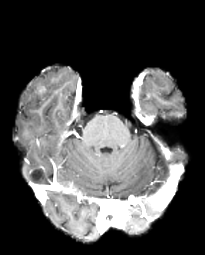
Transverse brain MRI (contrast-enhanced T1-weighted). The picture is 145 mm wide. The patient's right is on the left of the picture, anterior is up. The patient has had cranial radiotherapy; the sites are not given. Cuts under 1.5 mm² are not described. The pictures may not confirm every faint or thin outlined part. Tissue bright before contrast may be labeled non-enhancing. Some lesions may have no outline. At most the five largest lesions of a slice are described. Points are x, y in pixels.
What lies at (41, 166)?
There is enhancement along the surgical cavity in the right temporal lobe, measuring 12 × 6 mm in two parts.